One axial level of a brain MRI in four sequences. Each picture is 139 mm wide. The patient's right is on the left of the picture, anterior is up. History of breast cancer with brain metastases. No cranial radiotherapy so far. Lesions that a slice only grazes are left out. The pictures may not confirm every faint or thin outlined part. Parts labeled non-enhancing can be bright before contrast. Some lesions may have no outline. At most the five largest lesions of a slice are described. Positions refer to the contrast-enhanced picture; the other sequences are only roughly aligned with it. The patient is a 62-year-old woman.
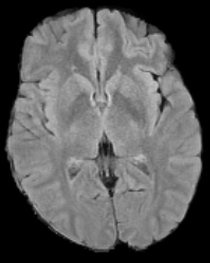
FLAIR image.
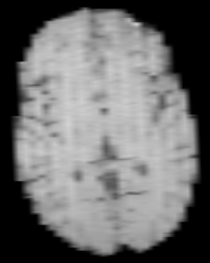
Pre-contrast T1-weighted image.
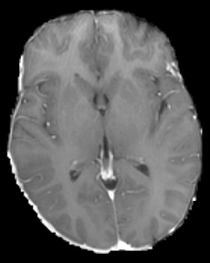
Post-contrast T1-weighted image.
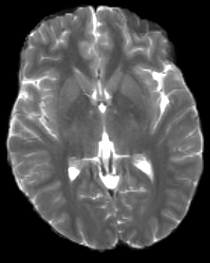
T2-weighted image.
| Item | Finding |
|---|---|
| Outlined lesions | 2 |
| Lesion 1 | thin, surface-based enhancing metastasis over the right cerebral hemisphere, 155 mm from end to end in four parts |
| Lesion 2 | plaque-like enhancing deposit over the left frontal region, 5 mm |